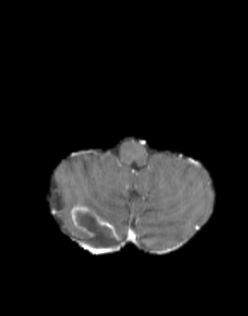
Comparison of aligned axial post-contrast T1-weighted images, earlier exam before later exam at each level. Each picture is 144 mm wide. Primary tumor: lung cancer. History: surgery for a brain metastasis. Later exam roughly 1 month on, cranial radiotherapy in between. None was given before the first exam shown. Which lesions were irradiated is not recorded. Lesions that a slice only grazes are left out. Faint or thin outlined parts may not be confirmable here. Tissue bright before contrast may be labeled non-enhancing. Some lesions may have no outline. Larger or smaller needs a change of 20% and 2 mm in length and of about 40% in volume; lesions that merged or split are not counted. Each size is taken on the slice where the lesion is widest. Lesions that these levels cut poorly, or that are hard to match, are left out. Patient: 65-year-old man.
Level 1, earlier: enhancing tissue at the cavity margin in the right cerebellar hemisphere, 36 mm.
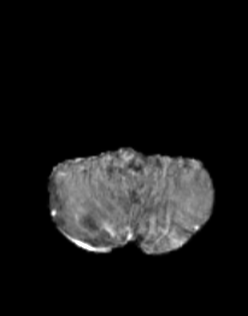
Level 1, later: the enhancement along the surgical cavity in the right cerebellar hemisphere measures 31 mm, previously 36 mm (volume 3.7 to 1.9 mL).
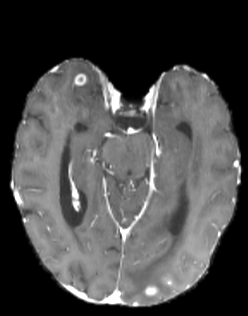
Level 2, earlier: lesion in the right temporal lobe, 10 mm.
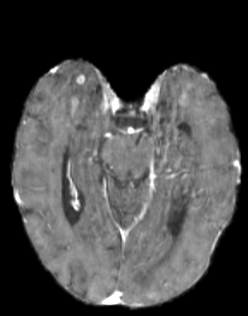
Level 2, later: the lesion in the right temporal lobe decreased from 10 to 7 mm (volume 0.27 to 0.13 mL).
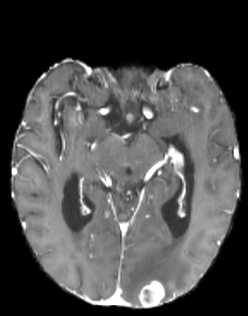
Level 3, earlier: lesion in the left parieto-occipital region, 18 mm.
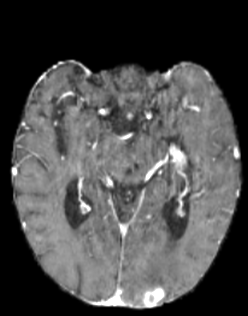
Level 3, later: the lesion in the left parieto-occipital region measures 15 mm, previously 18 mm (volume 2.1 to 1.1 mL).
- Among the lesions described: one smaller.